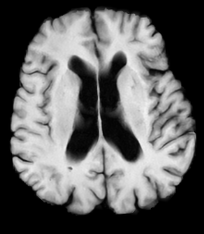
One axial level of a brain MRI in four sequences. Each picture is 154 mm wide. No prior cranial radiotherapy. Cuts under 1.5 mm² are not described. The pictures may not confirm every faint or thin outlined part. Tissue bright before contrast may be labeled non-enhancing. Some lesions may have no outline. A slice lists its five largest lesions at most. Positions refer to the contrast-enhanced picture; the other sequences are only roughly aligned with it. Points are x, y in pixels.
Unenhanced T1-weighted image.
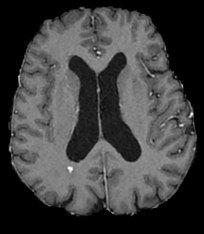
Post-contrast T1-weighted image.
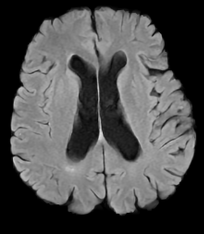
T2 FLAIR image.
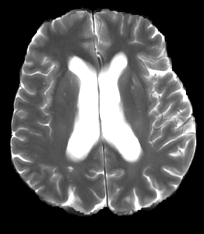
T2-weighted image.
- In the right parietal lobe there is an enhancing nodule, 6 × 5 mm. Bright T2/FLAIR signal (edema) of 6 × 4 mm is outlined beside it. Position: (69, 168).